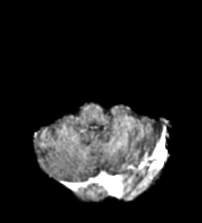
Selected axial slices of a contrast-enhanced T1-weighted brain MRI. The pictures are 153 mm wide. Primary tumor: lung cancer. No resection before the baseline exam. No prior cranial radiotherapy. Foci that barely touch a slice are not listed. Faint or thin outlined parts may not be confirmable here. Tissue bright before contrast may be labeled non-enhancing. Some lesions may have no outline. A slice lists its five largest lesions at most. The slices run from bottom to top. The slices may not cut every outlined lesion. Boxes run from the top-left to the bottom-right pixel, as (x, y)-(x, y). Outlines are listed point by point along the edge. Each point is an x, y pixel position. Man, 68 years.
Slice 1: Enhancing nodule in the right cerebellar hemisphere, 5 × 4 mm, (42, 144).
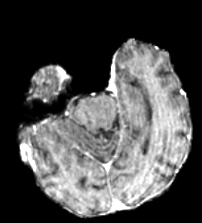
Slice 2: Enhancing metastasis in the left temporal lobe, 4 mm, (122, 66).
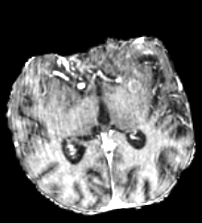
Slice 3: Enhancing nodule in the left deep gray matter, 11 × 11 mm, (134, 85).
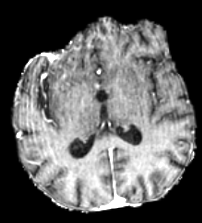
Slice 4: Enhancing nodule near the midline, 6 × 5 mm, (96, 85).
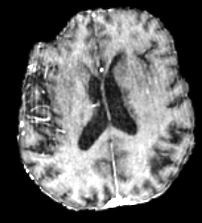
Slice 5: Metastatic lesion in the right parieto-occipital region, 7 × 3 mm in two parts, parts at (80, 201) and (83, 202); enhancing metastasis in the right parieto-occipital region, 4 mm, (87, 195).
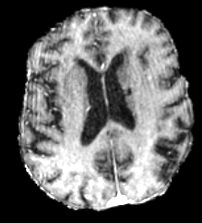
Slice 6: Enhancing lesion in the right parieto-occipital region, 6 × 4 mm, (87, 197); lesion in the right parietal lobe, 4 mm, (91, 181); enhancing lesion in the left frontal lobe, 4 mm, (149, 77).
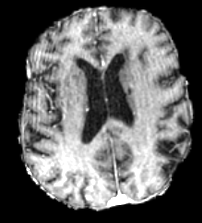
Slice 7: Metastasis in the right parieto-occipital region, 5 × 4 mm, (87, 197); lesion in the right parietal lobe, 7 × 5 mm, (89, 188); lesion in the right parietal lobe, 6 × 4 mm, (92, 181).
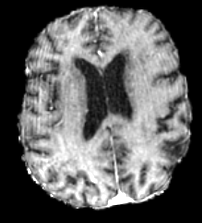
Slice 8: Poorly enhancing lesion in the right parietal lobe, 9 × 4 mm, (92, 178).
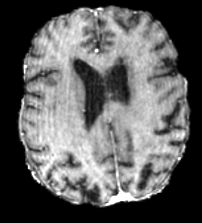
Slice 9: Enhancing metastasis in the left frontal lobe, 9 × 6 mm, (160, 36).
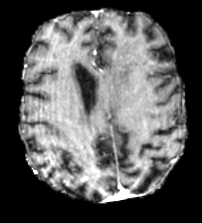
Slice 10: Enhancing metastasis in the right parietal lobe, 8 × 5 mm, (83, 179).
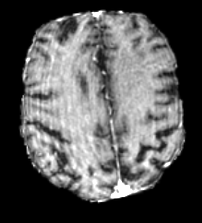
Slice 11: Faint lesion in the right frontal lobe, 6 × 4 mm, (87, 117).
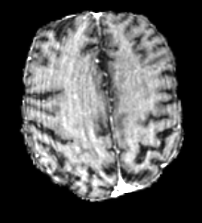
Slice 12: Poorly enhancing lesion in the right cerebral hemisphere, 5 mm, (75, 96).
Findings: Outlined metastases on these slices: 13. The largest by volume lies in the left deep gray matter and measures 11 × 11 mm.
Impression: Multiple brain metastases.